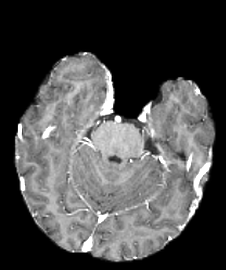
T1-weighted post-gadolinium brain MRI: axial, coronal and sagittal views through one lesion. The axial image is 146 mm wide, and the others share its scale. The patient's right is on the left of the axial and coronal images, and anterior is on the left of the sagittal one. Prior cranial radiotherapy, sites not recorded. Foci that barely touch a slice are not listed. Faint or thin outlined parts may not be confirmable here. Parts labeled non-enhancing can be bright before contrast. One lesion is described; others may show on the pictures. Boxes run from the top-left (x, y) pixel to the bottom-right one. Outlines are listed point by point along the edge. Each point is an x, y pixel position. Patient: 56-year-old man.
Axial: 20 mm long and up to 3 mm thick, faint, box (15, 136) to (20, 167).
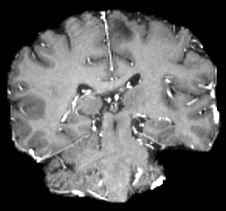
Coronal: 16 mm long and up to 3 mm thick, outline 12,130 14,130 14,132 15,133 15,140 16,141 16,143 17,144 19,144 24,149 25,149 25,151 22,151 21,149 19,149 15,146 15,143 14,141 12,140.
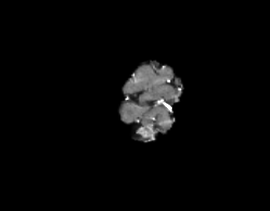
Sagittal: 13 × 10 mm, box (138, 129) to (157, 142).
Findings: There is a thin, surface-based enhancing metastasis over the right temporal region. It extends over 20 mm in the axial plane and 18 mm in height; volume 0.28 mL.